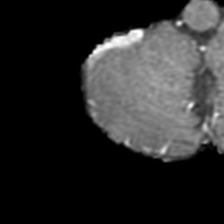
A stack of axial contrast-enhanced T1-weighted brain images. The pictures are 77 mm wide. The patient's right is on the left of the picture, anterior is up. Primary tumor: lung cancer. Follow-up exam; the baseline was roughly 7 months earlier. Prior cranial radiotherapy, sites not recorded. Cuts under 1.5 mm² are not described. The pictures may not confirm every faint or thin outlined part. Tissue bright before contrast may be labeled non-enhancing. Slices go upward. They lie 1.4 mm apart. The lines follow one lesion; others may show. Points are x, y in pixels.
Slice 1: the lesion has no outline here.
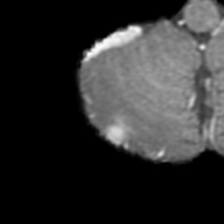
Slice 2: 7 × 6 mm, (115, 134).
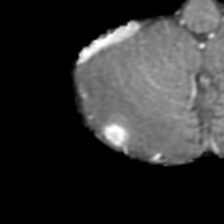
Slice 3: 10 × 9 mm, (116, 135).
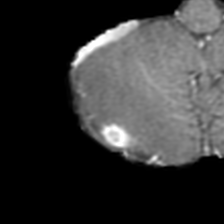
Slice 4: 12 × 8 mm, (115, 136).
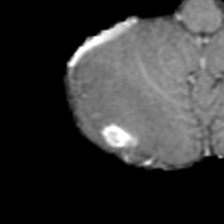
Slice 5: 14 × 8 mm, (115, 136).
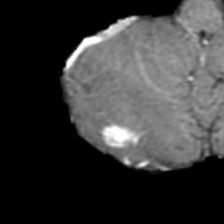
Slice 6: 14 × 8 mm, (115, 136).
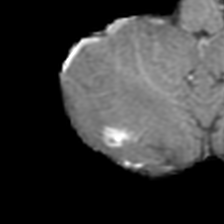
Slice 7: 14 × 8 mm, (116, 137).
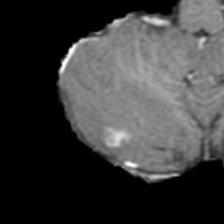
Slice 8: 10 × 8 mm, (114, 140).
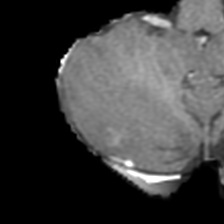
Slice 9: 6 × 4 mm, faint, (115, 140).
{"lesion": "metastatic lesion in the right cerebellar hemisphere", "size": "14 × 8 mm axial, 11 mm high, 0.64 mL"}